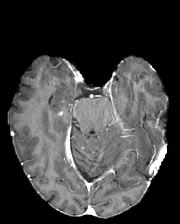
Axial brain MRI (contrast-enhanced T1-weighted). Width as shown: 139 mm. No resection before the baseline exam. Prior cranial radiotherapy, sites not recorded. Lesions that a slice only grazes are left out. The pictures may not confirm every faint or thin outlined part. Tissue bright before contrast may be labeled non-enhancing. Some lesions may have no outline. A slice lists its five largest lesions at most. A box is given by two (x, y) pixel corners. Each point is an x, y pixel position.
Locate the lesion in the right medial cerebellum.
Box (81, 147)-(85, 150).
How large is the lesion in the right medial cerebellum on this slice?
About 3 mm.
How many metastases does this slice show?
Two: 5 × 5 mm in the right temporal lobe and 3 mm in the right medial cerebellum.